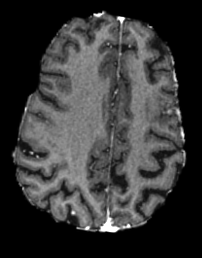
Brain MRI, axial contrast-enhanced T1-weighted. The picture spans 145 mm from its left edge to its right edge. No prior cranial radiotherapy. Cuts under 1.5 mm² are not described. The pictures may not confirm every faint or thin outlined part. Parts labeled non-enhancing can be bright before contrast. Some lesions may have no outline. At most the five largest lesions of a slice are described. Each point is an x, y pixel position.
A lesion in the right parietal lobe measures 4 mm. In the picture: (36, 200). In the right parietal lobe there is an enhancing metastasis, 5 × 4 mm. It has a non-enhancing center. In the picture: (73, 213). At the surface of the right frontal lobe there is a centrally non-enhancing metastasis, 8 × 7 mm. It enhances as a rim around a non-enhancing center. Position: (98, 12). There is enhancing tissue at the cavity margin in the left frontal lobe, measuring 4 mm. Position: (169, 111). Enhancement along the surgical cavity, 8 × 3 mm, lies in the left frontal lobe. Location in the picture: (177, 110).